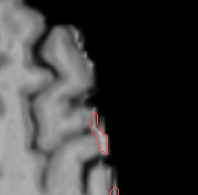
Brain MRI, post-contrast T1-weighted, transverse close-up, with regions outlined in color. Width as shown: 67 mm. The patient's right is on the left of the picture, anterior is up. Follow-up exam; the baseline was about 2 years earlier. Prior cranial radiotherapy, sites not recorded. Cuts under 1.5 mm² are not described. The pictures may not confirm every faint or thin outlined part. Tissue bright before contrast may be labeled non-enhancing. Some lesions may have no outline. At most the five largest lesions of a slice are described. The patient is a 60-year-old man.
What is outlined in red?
A sheet-like enhancing lesion, 14 mm long and up to 3 mm thick, lies over the left frontoparietal region. Over the left frontoparietal region there is a thin, surface-based enhancing metastasis, 3 mm in the part shown. Its enhancement is faint at this level.